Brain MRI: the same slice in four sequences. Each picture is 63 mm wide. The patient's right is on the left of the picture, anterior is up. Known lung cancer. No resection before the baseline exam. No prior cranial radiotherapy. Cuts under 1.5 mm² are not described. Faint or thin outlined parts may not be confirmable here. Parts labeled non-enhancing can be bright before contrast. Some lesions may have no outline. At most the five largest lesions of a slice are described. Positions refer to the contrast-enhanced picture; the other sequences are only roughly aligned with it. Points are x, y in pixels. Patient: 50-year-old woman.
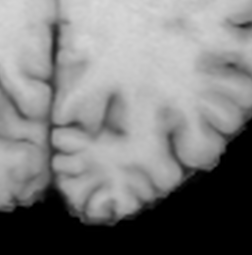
Unenhanced T1-weighted image.
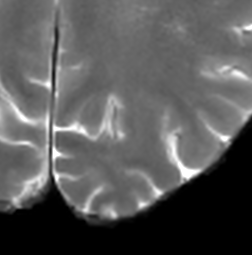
T2-weighted image.
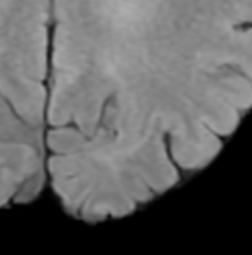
FLAIR image.
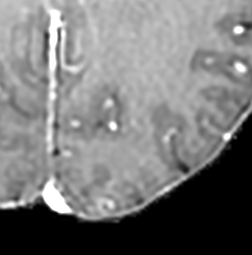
T1-weighted post-gadolinium image.
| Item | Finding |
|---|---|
| Lesion 1 | enhancing metastasis in the left parieto-occipital region, 6 × 5 mm; (105, 206) |
| Lesion 2 | poorly enhancing lesion in the left parieto-occipital region, 2 mm; (133, 122) |